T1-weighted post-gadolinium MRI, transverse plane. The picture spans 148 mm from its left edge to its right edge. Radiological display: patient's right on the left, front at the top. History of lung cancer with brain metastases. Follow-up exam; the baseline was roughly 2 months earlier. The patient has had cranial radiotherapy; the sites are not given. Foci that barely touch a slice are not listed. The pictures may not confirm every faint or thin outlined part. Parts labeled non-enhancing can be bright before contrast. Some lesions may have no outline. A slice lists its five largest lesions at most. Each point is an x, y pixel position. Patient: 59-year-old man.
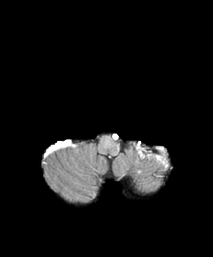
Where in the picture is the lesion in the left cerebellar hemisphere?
(139, 171).
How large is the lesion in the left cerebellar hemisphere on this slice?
About 4 mm.